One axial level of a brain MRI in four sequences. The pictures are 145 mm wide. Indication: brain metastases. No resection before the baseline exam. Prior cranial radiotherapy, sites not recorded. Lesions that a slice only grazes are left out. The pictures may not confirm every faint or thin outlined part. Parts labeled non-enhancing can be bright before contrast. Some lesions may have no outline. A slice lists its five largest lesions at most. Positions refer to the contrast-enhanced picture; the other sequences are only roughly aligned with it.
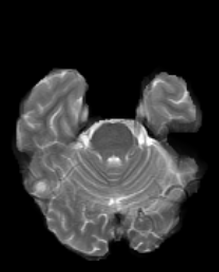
T2-weighted image.
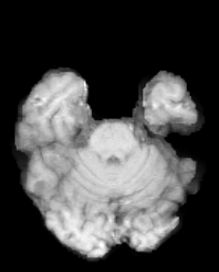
Unenhanced T1-weighted image.
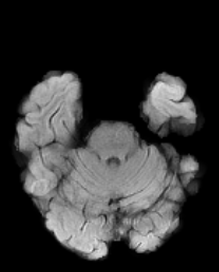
T2 FLAIR image.
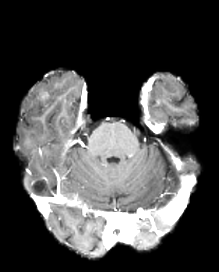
T1-weighted post-gadolinium image.
- A resection cavity of 10 × 9 mm lies in the right temporal lobe.
- Enhancement along the surgical cavity in the right temporal lobe measures 12 × 6 mm in two parts.